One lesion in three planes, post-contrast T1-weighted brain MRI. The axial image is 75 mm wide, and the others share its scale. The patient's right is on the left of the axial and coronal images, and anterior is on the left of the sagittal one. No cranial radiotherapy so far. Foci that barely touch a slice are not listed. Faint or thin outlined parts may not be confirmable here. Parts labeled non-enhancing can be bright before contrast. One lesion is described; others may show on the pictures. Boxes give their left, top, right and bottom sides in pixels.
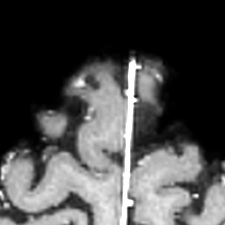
Axial: 6 × 5 mm, box left=73, top=75, right=85, bottom=88.
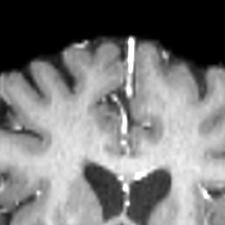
Coronal: 5 × 3 mm, box left=73, top=41, right=87, bottom=48.
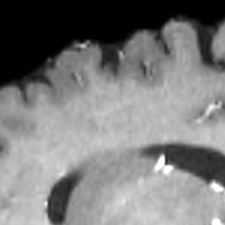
Sagittal: 5 × 3 mm, faint, box left=75, top=40, right=89, bottom=48.
The images show an enhancing lesion in the right frontal region. It measures 6 × 5 mm in the axial plane and 3 mm in total height, with a volume of 0.02 mL.